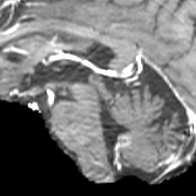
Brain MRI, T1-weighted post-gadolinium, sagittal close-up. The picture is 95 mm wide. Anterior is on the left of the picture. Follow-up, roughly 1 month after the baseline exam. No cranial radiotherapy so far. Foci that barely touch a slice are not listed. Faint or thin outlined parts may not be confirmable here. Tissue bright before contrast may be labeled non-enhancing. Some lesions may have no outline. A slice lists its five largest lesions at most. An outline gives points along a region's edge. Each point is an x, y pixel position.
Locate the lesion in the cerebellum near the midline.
Outline 128,135 131,137 131,143 127,147 122,147 120,144 121,142 118,139.
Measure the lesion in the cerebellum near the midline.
About 7 × 6 mm.